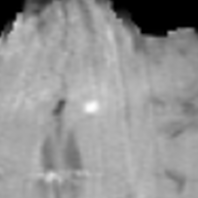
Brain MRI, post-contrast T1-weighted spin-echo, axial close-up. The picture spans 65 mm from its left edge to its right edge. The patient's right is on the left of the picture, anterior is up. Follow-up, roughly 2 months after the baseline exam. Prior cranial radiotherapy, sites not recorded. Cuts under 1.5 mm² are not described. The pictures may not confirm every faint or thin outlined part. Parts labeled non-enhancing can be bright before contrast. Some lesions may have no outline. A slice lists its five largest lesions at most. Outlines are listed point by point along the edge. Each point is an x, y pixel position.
In the left cerebral hemisphere there is an enhancing lesion, 5 × 5 mm. In the picture: outline 89,95 97,95 101,98 101,103 94,110 90,110 86,104 86,98.